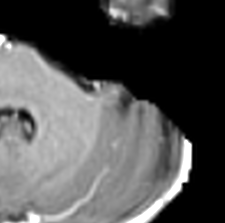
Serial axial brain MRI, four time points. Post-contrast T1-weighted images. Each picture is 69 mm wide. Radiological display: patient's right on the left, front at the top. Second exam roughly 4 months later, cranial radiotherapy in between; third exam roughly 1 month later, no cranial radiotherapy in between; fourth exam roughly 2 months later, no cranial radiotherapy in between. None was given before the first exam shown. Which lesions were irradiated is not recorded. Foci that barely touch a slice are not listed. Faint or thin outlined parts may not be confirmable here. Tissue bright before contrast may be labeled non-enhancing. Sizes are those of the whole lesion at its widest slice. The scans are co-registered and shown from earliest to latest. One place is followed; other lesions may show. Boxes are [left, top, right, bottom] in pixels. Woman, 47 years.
First exam: 3 mm, 0.009 mL, faint, box [111, 139, 119, 147].
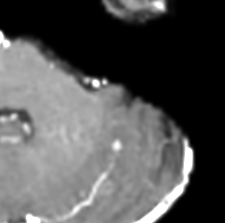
Second exam: 5 mm, 0.03 mL, box [112, 142, 121, 156].
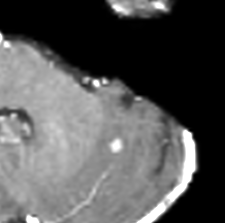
Third exam: 5 mm, 0.05 mL, box [109, 139, 121, 153].
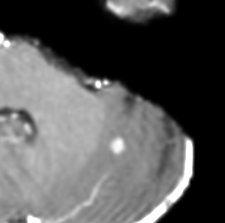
Fourth exam: 6 × 5 mm, 0.09 mL, box [112, 137, 128, 153].
{"lesion": "metastasis in the left cerebellar hemisphere", "second exam": "measures 5 mm against 3 mm before (volume 0.009 to 0.03 mL)", "third exam": "measures 5 mm, previously 5 mm (volume 0.03 to 0.05 mL)", "fourth exam": "measures 6 mm against 5 mm before (volume 0.05 to 0.09 mL)"}